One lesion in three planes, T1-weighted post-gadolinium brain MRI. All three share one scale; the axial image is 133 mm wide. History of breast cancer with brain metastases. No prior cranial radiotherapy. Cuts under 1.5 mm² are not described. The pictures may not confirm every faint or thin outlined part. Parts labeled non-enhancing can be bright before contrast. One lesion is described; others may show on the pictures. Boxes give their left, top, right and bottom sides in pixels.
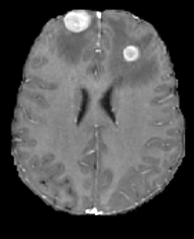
Axial: 20 × 17 mm, box left=64, top=10, right=91, bottom=33.
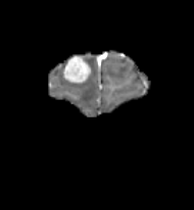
Coronal: 20 × 20 mm, box left=64, top=56, right=91, bottom=84.
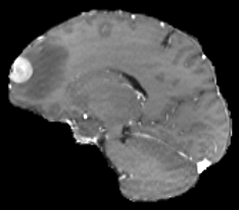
Sagittal: 20 × 16 mm, box left=10, top=56, right=33, bottom=84.
{"lesion": "enhancing mass in the right frontal lobe", "size": "20 × 17 mm axial, 19 mm high, 2.9 mL"}